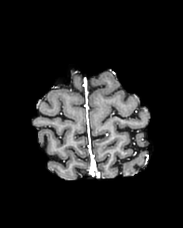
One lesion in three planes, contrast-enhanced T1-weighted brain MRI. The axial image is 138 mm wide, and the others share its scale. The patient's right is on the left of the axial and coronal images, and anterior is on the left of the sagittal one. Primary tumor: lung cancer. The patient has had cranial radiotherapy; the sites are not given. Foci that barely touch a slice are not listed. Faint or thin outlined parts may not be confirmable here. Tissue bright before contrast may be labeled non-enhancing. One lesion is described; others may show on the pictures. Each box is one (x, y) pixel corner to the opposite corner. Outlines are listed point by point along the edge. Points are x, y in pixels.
Axial: 7 × 2 mm, faint, outline 114,116 117,116 122,121 119,120 117,120 115,118 114,118.
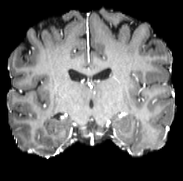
Coronal: 5 mm, faint, box (114, 20) to (118, 26).
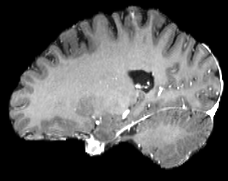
Sagittal: 6 × 2 mm, faint, (115, 21).
There is a lesion in the left frontoparietal region. It measures 7 × 2 mm in the axial plane and 6 mm in total height, with a volume of 0.03 mL.